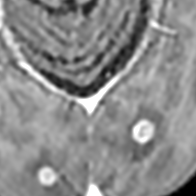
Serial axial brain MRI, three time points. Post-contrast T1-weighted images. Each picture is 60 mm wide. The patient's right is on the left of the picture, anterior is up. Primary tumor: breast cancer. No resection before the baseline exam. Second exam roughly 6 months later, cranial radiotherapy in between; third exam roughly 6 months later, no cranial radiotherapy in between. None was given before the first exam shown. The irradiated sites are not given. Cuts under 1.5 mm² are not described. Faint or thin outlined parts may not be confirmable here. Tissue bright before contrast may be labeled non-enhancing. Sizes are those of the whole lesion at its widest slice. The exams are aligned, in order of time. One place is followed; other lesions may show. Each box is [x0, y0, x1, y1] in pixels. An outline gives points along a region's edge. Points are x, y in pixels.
First exam: 9 × 8 mm, 0.30 mL, outline 141,118 150,120 156,129 154,139 146,145 139,145 131,139 131,129.
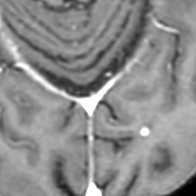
Second exam: 4 mm, 0.03 mL in two parts, box [140, 126, 151, 138].
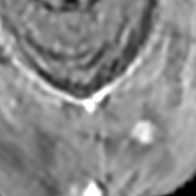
Third exam: 8 × 8 mm, 0.25 mL, outline 144,119 156,127 154,141 148,145 141,145 131,135 133,125.
Findings: A metastasis near the tentorium on the left is followed. On the second exam, it has a volume of 0.03 mL, previously 0.30 mL. On the third exam, it has a volume of 0.25 mL, previously 0.03 mL.